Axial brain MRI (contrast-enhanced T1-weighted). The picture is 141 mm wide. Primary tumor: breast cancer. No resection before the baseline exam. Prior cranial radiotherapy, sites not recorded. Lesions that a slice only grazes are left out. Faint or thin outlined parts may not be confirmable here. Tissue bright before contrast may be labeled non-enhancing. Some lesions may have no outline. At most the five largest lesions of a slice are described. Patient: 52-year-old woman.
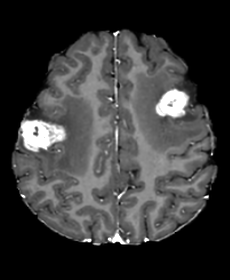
Two metastases lie at this level. In the right frontoparietal region there is an enhancing lesion, 30 × 22 mm. It is partly non-enhancing. An enhancing mass in the left frontal lobe measures 24 × 19 mm. A small part of it does not enhance.